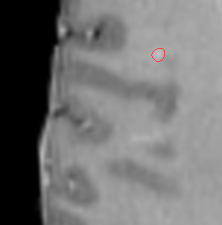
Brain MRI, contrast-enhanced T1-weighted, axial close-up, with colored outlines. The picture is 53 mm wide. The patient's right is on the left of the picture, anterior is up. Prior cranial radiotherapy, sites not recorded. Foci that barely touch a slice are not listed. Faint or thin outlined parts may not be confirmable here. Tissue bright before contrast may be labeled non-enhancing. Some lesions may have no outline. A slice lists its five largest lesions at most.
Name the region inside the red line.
In the right frontal lobe there is a faint lesion, 3 mm.